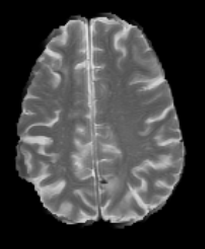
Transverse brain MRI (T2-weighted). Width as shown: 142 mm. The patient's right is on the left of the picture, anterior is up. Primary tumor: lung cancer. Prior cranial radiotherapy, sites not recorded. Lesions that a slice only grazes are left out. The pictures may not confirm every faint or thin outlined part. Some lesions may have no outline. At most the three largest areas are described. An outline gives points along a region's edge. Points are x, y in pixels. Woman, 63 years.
Findings: Edema of 11 × 9 mm is seen at this level, with no outlined lesion in it. Extent of the bright signal: outline (108, 178) (115, 178) (119, 181) (119, 185) (114, 191) (109, 191) (104, 184) (108, 181).